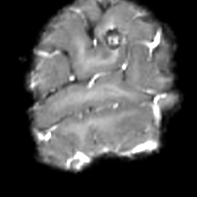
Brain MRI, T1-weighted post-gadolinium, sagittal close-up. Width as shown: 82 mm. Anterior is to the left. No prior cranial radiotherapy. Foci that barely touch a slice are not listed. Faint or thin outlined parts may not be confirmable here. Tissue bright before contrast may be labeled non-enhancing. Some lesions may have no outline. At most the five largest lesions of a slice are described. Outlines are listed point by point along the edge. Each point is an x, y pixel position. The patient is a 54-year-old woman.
- There is an enhancing lesion in the left parietal lobe, measuring 9 × 6 mm. It enhances as a rim around a non-enhancing center. Position: outline 109,35 119,35 120,36 120,45 118,47 118,54 113,52 113,44 108,43.